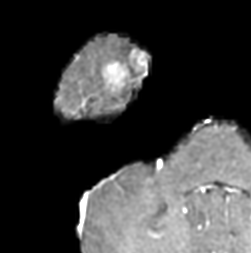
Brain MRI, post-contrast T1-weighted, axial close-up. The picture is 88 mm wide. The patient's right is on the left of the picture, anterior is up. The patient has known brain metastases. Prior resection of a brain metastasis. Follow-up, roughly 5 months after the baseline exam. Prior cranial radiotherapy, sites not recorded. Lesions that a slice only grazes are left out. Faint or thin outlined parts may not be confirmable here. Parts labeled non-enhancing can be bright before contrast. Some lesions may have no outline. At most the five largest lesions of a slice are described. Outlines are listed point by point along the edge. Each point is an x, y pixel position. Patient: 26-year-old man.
- An enhancing metastasis in the right temporal lobe measures 19 × 10 mm in two parts. Location in the picture: parts at outline (110, 63) (123, 65) (128, 70) (126, 85) (119, 90) (104, 84) (104, 68) and outline (134, 48) (144, 50) (150, 56) (148, 71) (145, 74) (135, 74) (128, 64) (128, 58).